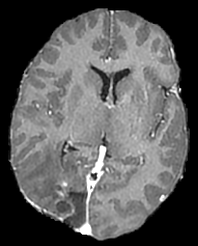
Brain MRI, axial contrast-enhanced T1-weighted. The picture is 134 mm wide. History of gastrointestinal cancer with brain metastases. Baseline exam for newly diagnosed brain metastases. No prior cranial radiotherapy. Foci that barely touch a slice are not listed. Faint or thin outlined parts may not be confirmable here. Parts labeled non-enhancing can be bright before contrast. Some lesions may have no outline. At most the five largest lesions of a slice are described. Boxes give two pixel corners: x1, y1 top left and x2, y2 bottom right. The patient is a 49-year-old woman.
- Postoperative cavity near the tentorium on the right, 33 × 22 mm. Position: box x1=59 y1=184 x2=87 y2=229.
- Enhancement along the surgical cavity, 6 × 5 mm, lies in the right parieto-occipital region. Location in the picture: box x1=60 y1=180 x2=67 y2=187.